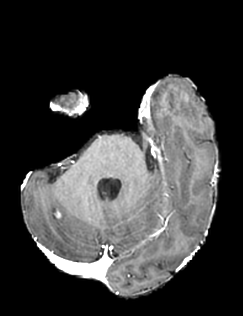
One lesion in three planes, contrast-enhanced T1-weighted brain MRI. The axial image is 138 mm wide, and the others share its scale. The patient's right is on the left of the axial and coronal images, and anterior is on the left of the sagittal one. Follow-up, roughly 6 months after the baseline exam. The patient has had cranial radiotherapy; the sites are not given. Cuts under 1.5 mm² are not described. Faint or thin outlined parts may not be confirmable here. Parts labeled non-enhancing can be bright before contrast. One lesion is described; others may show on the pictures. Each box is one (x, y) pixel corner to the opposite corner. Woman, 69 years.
Axial: 6 × 4 mm, box (54, 209) to (62, 219).
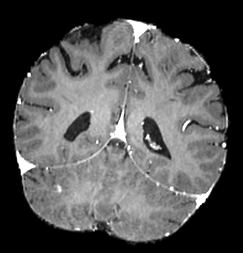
Coronal: 6 × 5 mm, box (54, 183) to (62, 193).
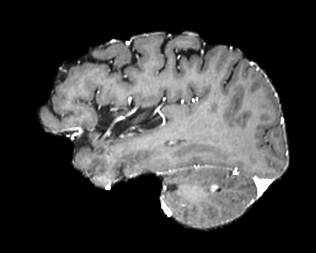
Sagittal: 6 × 5 mm, box (209, 183) to (219, 193).
The images show an enhancing nodule in the right cerebellar hemisphere. It measures 6 × 4 mm in the axial plane and 6 mm in total height, with a volume of 0.05 mL.